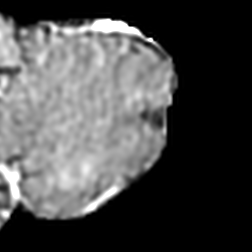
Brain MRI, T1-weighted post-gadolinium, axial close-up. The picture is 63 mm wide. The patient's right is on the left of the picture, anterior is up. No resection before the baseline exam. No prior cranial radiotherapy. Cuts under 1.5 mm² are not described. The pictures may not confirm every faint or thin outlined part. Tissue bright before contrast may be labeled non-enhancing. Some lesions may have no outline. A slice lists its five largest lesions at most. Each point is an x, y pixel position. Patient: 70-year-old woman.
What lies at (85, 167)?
An enhancing nodule in the left cerebellar hemisphere measures 4 mm.